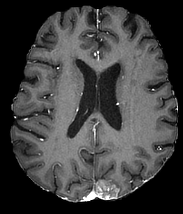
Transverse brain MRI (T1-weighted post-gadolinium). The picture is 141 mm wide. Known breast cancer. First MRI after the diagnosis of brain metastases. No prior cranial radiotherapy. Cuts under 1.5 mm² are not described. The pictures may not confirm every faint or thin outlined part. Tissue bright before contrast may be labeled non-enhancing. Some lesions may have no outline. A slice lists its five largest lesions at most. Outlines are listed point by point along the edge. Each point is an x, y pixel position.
{"lesion 1": "enhancing lesion in the left parieto-occipital region, 20 × 14 mm; outline 99,179 121,188 118,197 112,201 100,198 94,190"}